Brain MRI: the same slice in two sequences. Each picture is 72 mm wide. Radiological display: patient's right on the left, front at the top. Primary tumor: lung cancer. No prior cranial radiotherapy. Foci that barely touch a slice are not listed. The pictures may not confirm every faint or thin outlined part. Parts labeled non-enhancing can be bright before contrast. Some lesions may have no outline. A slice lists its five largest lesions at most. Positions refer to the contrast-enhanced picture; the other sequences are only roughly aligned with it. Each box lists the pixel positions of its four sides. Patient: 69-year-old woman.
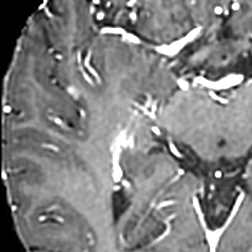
Contrast-enhanced T1-weighted image.
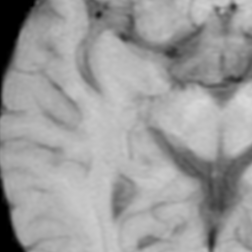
Pre-contrast T1-weighted image.
An enhancing metastasis, 5 mm, lies in the right temporal lobe. Location in the picture: box left=66, top=85, right=80, bottom=98.